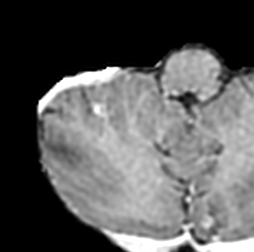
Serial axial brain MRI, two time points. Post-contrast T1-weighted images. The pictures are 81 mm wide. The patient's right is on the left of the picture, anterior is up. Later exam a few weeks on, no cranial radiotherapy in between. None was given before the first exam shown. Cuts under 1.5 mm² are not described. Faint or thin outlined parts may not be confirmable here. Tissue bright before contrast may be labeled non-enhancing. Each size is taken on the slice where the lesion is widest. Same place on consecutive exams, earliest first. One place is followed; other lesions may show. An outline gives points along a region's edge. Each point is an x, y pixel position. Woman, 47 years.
First exam: 6 × 5 mm, 0.08 mL, outline 91,104 106,103 107,118 94,115.
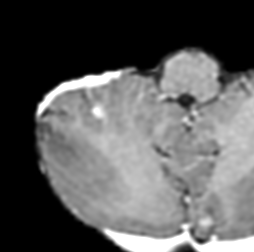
Second exam: 6 × 4 mm, 0.07 mL, outline 97,105 103,106 107,114 100,122 93,116 93,108.
{"lesion": "lesion in the right cerebellar hemisphere", "second exam": "measures 6 mm, previously 6 mm (volume 0.08 to 0.07 mL)"}